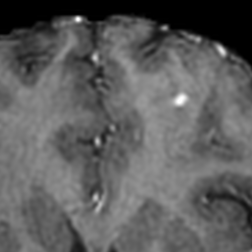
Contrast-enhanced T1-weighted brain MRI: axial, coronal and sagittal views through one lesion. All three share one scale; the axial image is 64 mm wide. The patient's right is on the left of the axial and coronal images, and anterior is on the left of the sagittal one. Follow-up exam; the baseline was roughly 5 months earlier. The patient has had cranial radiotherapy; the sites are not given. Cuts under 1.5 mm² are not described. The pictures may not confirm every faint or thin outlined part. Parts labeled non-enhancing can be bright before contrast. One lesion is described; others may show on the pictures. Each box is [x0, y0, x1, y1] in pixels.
Axial: 5 × 4 mm, box [171, 93, 190, 107].
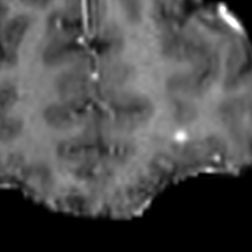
Coronal: 5 mm, box [173, 129, 189, 146].
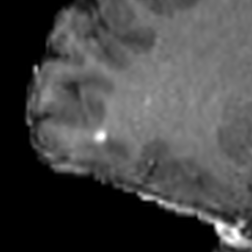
Sagittal: 5 × 4 mm, box [93, 129, 107, 146].
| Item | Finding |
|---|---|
| Lesion | enhancing lesion in the left frontal lobe |
| Size | 5 × 4 mm axial, 4 mm high, 0.04 mL |